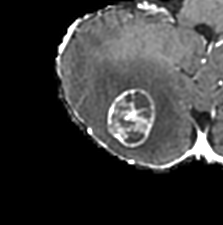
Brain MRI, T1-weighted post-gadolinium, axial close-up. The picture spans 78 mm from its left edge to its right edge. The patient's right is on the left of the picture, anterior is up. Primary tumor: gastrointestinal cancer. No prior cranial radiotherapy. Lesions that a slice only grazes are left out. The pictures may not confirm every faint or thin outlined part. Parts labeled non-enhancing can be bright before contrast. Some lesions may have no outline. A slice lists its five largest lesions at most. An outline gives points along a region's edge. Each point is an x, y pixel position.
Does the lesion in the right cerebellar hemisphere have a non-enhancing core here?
Yes, a non-enhancing core is outlined in it.
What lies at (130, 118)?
In the right cerebellar hemisphere there is an enhancing metastasis, 22 × 18 mm. It is ring-enhancing.